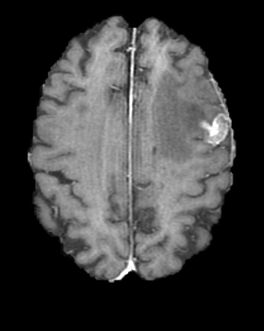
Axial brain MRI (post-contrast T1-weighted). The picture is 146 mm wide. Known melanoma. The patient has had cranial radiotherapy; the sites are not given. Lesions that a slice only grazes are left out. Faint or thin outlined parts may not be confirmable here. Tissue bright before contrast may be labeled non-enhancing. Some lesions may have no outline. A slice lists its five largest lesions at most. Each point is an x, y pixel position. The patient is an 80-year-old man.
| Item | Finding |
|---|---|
| Lesion 1 | sheet-like enhancing lesion over the left frontal region, 46 mm long and up to 12 mm thick; (216, 130) |